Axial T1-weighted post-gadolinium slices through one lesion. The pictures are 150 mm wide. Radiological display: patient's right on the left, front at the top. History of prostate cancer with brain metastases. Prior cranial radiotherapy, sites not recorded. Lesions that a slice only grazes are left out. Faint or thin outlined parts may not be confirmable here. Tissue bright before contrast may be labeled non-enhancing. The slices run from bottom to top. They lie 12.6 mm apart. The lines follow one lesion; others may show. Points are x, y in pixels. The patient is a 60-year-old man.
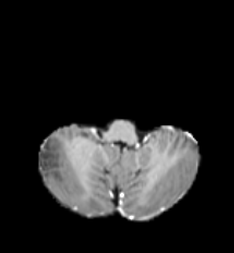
Slice 1: the lesion has no outline here.
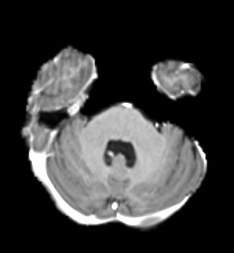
Slice 2: 47 mm from end to end in three parts, parts at (33, 108) and (41, 69) and (80, 98).
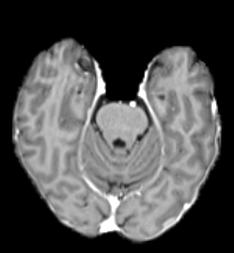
Slice 3: 16 mm from end to end in two parts, faint, parts at (14, 114) and (17, 99).
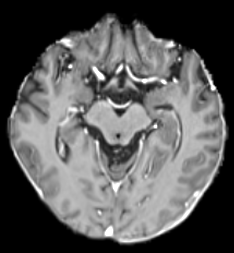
Slice 4: 60 mm from end to end in two parts, parts at (11, 116) and (40, 192).
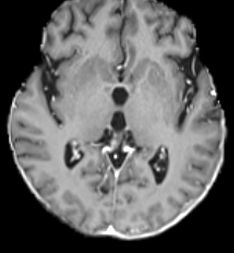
Slice 5: 107 mm from end to end in two parts, parts at (41, 198) and (87, 231).
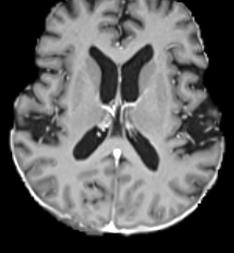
Slice 6: 84 mm long and up to 6 mm thick, (64, 217).
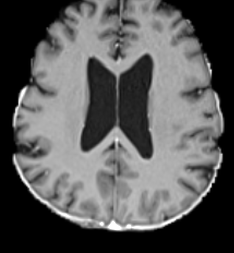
Slice 7: 70 mm long and up to 5 mm thick, (85, 223).
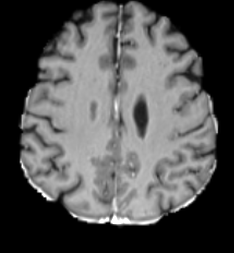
Slice 8: 66 mm from end to end in two parts, parts at (28, 177) and (80, 218).
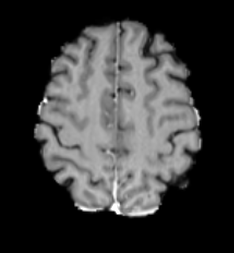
Slice 9: 15 mm long and up to 3 mm thick, (78, 205).
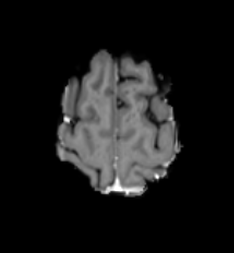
Slice 10: the lesion has no outline here.
- There is a thin, surface-based enhancing metastasis over the right cerebral hemisphere.
- It extends over 107 mm in the axial plane and 99 mm in height; volume 16 mL.